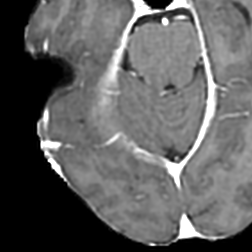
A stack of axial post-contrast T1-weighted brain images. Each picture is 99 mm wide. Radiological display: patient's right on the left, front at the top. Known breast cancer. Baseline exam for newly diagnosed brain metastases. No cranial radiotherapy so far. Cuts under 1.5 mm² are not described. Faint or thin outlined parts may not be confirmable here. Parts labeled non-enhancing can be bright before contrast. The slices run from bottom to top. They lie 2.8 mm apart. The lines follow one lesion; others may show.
Slice 1: the lesion has no outline here.
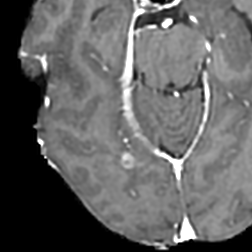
Slice 2: 9 × 8 mm.
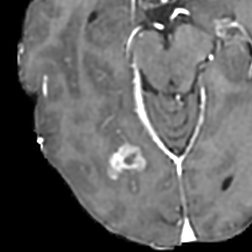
Slice 3: 17 × 13 mm.
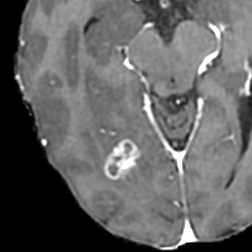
Slice 4: 19 × 13 mm, with a non-enhancing core.
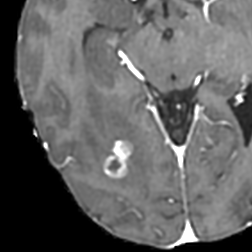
Slice 5: 17 × 11 mm, with a non-enhancing core.
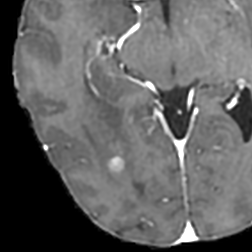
Slice 6: 9 × 7 mm.
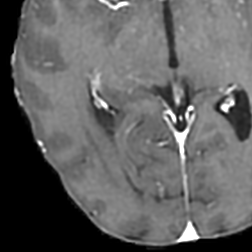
Slice 7: the lesion has no outline here.
The images show an enhancing lesion in the right temporo-occipital region. Overall size: 19 × 13 mm axially, 15 mm craniocaudally; volume 1.5 mL. The non-enhancing core makes up 11% of its volume.